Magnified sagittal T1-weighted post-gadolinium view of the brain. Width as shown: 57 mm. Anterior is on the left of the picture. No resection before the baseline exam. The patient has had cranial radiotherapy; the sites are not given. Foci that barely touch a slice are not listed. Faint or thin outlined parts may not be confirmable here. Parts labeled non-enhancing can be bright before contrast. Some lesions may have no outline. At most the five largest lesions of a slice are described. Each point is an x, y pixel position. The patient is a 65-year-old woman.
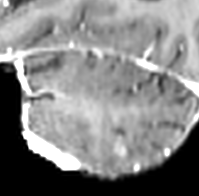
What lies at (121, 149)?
Enhancing tissue at the cavity margin, 14 × 6 mm in two parts, lies in the left cerebellar hemisphere. It has a part labeled non-enhancing.